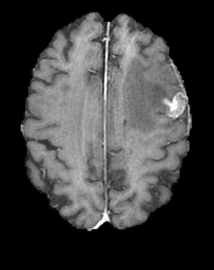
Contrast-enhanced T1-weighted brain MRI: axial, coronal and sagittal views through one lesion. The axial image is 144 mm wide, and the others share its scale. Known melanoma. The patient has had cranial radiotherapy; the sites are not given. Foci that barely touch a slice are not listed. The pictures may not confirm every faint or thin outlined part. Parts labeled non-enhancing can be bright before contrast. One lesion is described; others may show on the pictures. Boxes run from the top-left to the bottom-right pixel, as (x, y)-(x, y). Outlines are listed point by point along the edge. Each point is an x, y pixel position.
Axial: 46 mm from end to end in two parts, parts at outline (172, 64) (175, 66) (177, 74) (187, 93) (190, 105) (190, 108) (188, 107) (186, 108) (184, 110) (182, 116) (180, 116) (177, 119) (172, 119) (167, 116) (167, 109) (161, 102) (163, 98) (171, 99) (177, 92) (182, 91) and box (187, 112)-(192, 130).
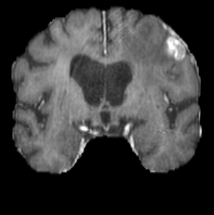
Coronal: 35 mm from end to end in four parts, largest parts at box (163, 35)-(190, 60) and (191, 55) and box (197, 67)-(199, 74).
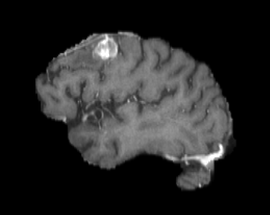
Sagittal: 54 mm from end to end in three parts, parts at outline (94, 38) (96, 40) (94, 42) (92, 42) (84, 47) (81, 47) (80, 49) (74, 50) (73, 52) (69, 53) (68, 55) (60, 55) (61, 53) (64, 53) (68, 50) (74, 49) (75, 47) (81, 46) (82, 44) (86, 43) (88, 42) (89, 40) (93, 39) and box (92, 33)-(119, 60) and box (118, 31)-(138, 37).
Findings: The images show a thin, surface-based enhancing metastasis over the left frontal region. It extends over 46 mm in the axial plane and 35 mm in height; volume 3.7 mL.